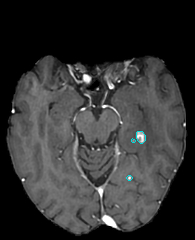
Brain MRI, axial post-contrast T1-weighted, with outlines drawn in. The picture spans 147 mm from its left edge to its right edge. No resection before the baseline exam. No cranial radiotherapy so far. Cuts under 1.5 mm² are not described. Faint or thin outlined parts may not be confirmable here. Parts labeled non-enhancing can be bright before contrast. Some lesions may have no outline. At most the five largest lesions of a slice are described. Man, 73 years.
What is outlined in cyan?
An enhancing nodule in the left temporo-occipital region measures 4 mm. In the left temporal lobe there is an enhancing metastasis, 3 mm. In the left temporal lobe there is an enhancing lesion, 9 × 6 mm.